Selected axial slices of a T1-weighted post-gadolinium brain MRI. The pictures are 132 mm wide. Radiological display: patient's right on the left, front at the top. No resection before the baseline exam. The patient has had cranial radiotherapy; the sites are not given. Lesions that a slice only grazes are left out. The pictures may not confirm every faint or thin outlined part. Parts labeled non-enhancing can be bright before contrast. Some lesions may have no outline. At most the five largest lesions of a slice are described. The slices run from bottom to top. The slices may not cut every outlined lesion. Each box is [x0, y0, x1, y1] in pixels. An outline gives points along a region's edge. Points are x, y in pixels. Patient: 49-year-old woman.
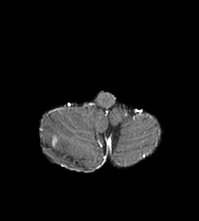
Slice 1: Metastatic lesion in the right cerebellar hemisphere, 9 × 4 mm.
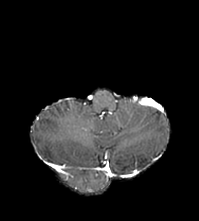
Slice 2: No lesion marked on this slice.
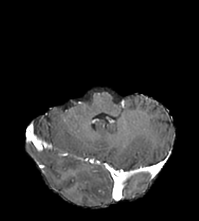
Slice 3: No metastasis recorded here.
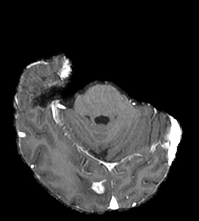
Slice 4: Enhancing lesion in the right occipital lobe, 10 × 8 mm.
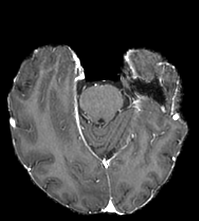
Slice 5: Lesion in the left temporal lobe, 2 mm, box [149, 111, 152, 114].
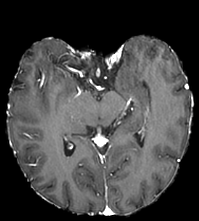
Slice 6: No metastasis is outlined at this level.
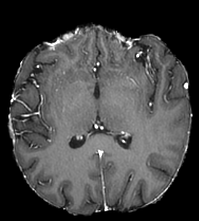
Slice 7: No metastasis is outlined at this level.
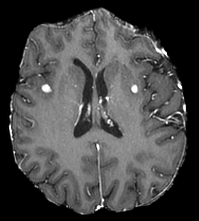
Slice 8: Enhancing metastasis in the right fronto-insular region, 8 × 7 mm; enhancing nodule in the left deep gray matter, 7 × 5 mm.
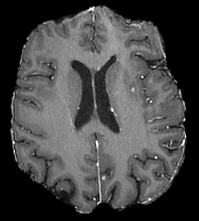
Slice 9: Enhancing metastasis in the paramedian parietal region, 5 mm; enhancing nodule in the left deep gray matter, 4 mm.
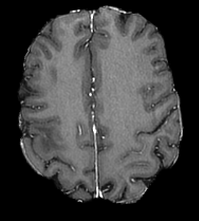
Slice 10: Poorly enhancing lesion in the right frontal lobe, 3 mm, box [43, 133, 46, 137].
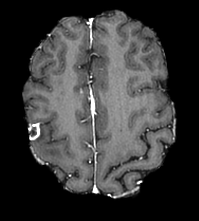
Slice 11: Enhancing metastasis in the right frontal lobe, 13 × 9 mm; enhancing metastasis in the right frontal lobe, 4 mm.
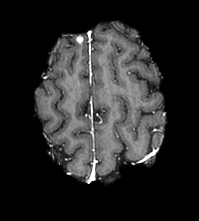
Slice 12: Enhancing lesion in the right frontal lobe, 6 × 6 mm.
Findings: Nine metastases are outlined on this exam, with a total volume of 1.6 mL. The largest by volume, 13 × 9 mm, is in the right frontal lobe. Supratentorial: eight; infratentorial: one.
Impression: Multiple brain metastases.